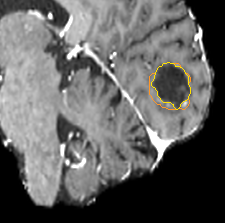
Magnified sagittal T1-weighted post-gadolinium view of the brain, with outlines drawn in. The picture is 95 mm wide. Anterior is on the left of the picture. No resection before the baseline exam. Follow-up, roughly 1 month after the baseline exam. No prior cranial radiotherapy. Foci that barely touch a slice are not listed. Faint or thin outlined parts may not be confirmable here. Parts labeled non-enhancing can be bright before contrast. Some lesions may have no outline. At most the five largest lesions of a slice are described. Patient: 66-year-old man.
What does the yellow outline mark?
The non-enhancing core, 20 × 16 mm.
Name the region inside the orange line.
A largely non-enhancing lesion in the left cerebral hemisphere measures 21 × 18 mm.